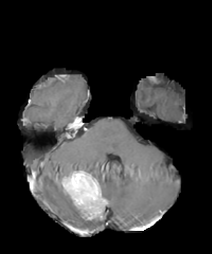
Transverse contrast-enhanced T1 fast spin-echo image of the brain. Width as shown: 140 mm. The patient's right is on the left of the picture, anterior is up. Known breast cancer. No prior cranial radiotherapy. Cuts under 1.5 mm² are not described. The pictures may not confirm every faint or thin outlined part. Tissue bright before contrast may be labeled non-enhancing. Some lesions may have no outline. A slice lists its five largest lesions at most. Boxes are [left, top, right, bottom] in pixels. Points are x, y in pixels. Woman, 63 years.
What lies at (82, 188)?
An enhancing lesion in the right cerebellar hemisphere measures 37 × 27 mm.
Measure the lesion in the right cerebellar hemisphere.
About 37 × 27 mm.